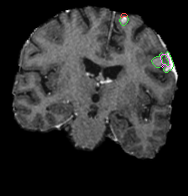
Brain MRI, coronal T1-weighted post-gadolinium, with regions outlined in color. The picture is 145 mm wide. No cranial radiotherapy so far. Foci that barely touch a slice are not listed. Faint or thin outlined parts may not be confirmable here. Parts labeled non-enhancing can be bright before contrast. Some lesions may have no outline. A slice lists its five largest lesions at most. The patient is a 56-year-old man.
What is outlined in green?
There is a metastasis in the left frontal lobe, measuring 9 × 6 mm. It has a non-enhancing center. In the left frontal lobe there is enhancement along the surgical cavity, 17 × 15 mm in two parts.
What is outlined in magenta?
Postoperative cavity in the left frontal lobe, 10 × 6 mm.
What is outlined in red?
The non-enhancing core, 5 mm.